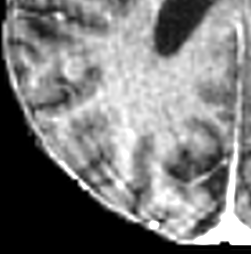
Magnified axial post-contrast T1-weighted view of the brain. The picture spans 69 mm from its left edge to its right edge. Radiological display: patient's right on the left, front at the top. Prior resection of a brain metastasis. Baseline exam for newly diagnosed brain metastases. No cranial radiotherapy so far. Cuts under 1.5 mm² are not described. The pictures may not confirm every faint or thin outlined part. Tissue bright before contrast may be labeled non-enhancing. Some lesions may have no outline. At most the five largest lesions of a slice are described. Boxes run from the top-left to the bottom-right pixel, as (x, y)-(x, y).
Findings: In the right temporoparietal region there is a metastasis, 7 × 7 mm. Location in the picture: box (60, 58)-(83, 80).
Impression: Enhancing nodule in the right temporoparietal region.